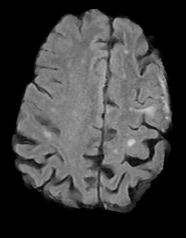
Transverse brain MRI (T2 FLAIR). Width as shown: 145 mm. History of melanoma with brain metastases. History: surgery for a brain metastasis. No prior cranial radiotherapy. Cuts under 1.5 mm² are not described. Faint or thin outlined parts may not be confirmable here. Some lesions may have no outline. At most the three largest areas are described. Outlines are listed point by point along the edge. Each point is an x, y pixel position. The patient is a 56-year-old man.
{"edema 1": "16 × 8 mm; outline 150,106 155,107 155,112 153,116 148,116 143,112 136,112 135,110 143,109"}